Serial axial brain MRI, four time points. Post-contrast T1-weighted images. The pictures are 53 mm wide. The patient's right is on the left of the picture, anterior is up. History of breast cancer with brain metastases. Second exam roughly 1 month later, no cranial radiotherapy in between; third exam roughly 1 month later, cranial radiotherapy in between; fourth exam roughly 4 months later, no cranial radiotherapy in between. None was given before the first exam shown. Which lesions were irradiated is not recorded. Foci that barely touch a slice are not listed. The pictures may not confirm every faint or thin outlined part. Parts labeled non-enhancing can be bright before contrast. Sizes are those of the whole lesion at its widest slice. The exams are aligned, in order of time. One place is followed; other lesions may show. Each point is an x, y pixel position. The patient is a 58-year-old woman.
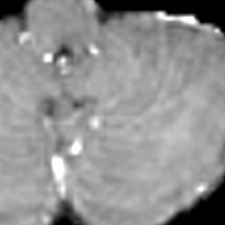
First exam: 3 mm, 0.02 mL, (93, 120).
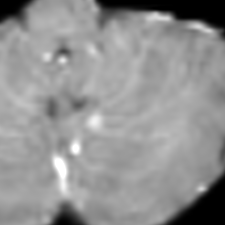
Second exam: 5 × 5 mm, 0.06 mL, (95, 121).
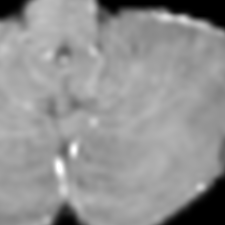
Third exam: 4 mm, 0.01 mL, faint, (93, 117).
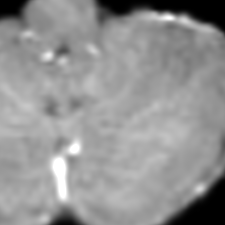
Fourth exam: no lesion outlined at this place.
Findings: The images follow a lesion in the left medial cerebellum. On the second exam, it is larger: 5 mm, previously 3 mm (volume 0.02 to 0.06 mL). On the third exam, it measures 4 mm against 5 mm before (volume 0.06 to 0.01 mL). On the fourth exam, it has no outline now; it measured 4 mm.
Impression: Lesion in the left medial cerebellum: no longer outlined.